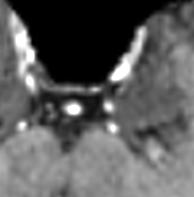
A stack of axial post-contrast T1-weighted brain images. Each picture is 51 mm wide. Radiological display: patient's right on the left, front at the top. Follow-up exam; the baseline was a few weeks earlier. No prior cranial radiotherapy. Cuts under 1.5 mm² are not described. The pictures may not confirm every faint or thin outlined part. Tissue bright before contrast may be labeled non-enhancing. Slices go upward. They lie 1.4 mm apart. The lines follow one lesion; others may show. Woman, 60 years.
Slice 1: the lesion has no outline here.
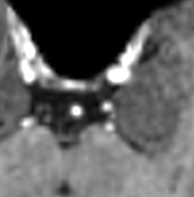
Slice 2: 8 × 3 mm.
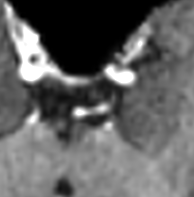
Slice 3: 7 × 2 mm.
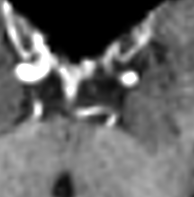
Slice 4: 8 × 7 mm.
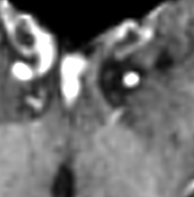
Slice 5: 14 × 7 mm.
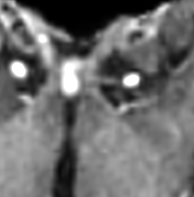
Slice 6: 11 × 7 mm.
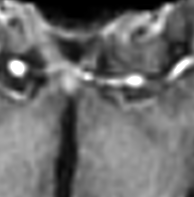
Slice 7: 6 × 4 mm.
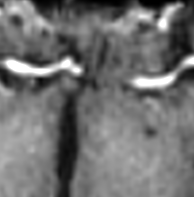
Slice 8: the lesion has no outline here.
The images show a sheet-like enhancing lesion over the paramedian frontal region. It extends over 14 mm in the axial plane and 9 mm in height; volume 0.26 mL.